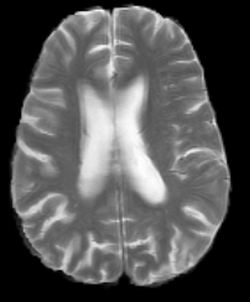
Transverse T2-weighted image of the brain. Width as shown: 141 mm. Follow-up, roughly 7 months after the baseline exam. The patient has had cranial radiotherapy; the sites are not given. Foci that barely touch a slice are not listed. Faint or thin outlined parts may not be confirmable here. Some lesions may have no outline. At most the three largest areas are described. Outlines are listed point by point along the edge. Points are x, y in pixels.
A lesion of 14 × 9 mm in the left parieto-occipital region has surrounding bright signal, in keeping with edema, over 18 × 16 mm. Extent of the bright signal: outline (185, 234) (198, 234) (199, 236) (207, 239) (206, 249) (197, 259) (192, 259) (190, 262) (188, 247) (184, 249) (181, 254) (178, 253) (178, 242).